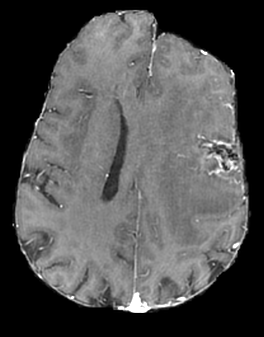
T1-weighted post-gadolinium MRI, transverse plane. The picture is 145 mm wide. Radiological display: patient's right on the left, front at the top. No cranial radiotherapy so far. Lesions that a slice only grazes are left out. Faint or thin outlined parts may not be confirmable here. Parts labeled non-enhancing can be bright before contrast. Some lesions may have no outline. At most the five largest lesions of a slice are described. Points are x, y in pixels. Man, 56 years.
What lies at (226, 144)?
There is enhancing tissue at the cavity margin in the left frontal lobe, measuring 6 × 3 mm.